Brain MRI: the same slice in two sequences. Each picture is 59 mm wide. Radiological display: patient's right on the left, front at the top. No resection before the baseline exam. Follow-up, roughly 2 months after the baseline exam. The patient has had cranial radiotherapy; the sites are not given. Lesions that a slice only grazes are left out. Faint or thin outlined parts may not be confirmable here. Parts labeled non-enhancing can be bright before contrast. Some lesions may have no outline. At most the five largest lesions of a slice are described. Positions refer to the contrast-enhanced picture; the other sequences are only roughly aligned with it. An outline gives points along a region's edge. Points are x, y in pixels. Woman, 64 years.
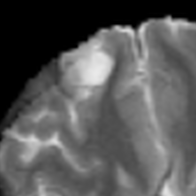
T2-weighted image.
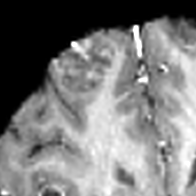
T1-weighted post-gadolinium image.
{"lesion 1": "centrally non-enhancing metastasis in the right frontal lobe, 21 × 16 mm, rim-enhancing, edema 12 × 6 mm beside it; outline 82,41 118,54 118,68 108,85 98,86 85,99 72,99 57,86 57,73 71,47"}